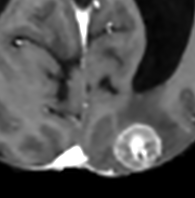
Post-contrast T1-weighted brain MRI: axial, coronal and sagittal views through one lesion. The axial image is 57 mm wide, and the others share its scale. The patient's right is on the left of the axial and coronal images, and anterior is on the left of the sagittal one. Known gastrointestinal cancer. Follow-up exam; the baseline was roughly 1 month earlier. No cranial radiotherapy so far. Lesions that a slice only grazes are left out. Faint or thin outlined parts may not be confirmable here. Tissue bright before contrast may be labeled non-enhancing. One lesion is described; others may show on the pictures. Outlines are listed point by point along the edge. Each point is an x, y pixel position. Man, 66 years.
Axial: 16 × 15 mm, outline 137,119 152,126 165,144 151,168 131,174 112,157 112,139.
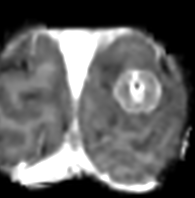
Coronal: 15 × 15 mm, outline 126,68 148,68 160,77 161,103 151,113 125,113 112,96 118,74.
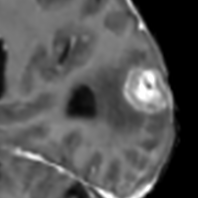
Sagittal: 16 × 14 mm, outline 131,66 158,68 165,75 173,91 173,103 167,109 147,114 125,103 120,89.
Findings: The images show an enhancing lesion in the left occipital lobe. It measures 16 × 15 mm in the axial plane and 14 mm in total height, with a volume of 1.6 mL.